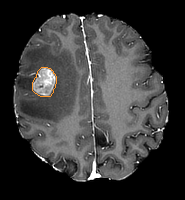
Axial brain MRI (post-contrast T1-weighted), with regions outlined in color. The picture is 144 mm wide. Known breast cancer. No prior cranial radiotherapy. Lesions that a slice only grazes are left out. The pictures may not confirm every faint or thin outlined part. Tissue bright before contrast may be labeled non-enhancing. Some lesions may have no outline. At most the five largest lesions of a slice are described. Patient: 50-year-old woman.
Orange: tumor.
- An enhancing mass, 23 × 21 mm, lies in the right frontal lobe.